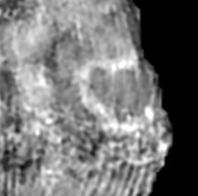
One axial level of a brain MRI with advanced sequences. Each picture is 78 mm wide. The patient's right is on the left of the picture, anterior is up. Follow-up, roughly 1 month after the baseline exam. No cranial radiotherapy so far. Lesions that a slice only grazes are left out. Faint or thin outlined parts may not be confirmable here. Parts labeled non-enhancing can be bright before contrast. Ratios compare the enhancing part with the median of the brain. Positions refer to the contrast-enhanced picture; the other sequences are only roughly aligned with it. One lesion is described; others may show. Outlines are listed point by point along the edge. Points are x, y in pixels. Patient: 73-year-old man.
T1-weighted post-gadolinium image.
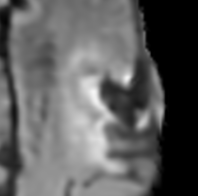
Diffusion-weighted image.
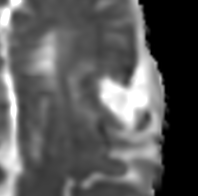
ADC map.
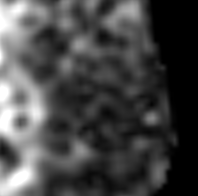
Arterial spin labeling perfusion image.
{"lesion": "enhancement along the surgical cavity in the left frontal lobe, 40 mm long and up to 9 mm thick; outline 131,55 138,57 138,67 134,69 110,74 100,66 93,68 88,85 89,93 119,122 139,119 146,108 154,108 156,117 150,125 153,132 147,140 134,141 130,135 117,136 103,131 97,125 97,119 83,107 74,82 74,68 89,60 117,60", "ADC": "ratio 1.2", "perfusion": "ratio 0.5"}